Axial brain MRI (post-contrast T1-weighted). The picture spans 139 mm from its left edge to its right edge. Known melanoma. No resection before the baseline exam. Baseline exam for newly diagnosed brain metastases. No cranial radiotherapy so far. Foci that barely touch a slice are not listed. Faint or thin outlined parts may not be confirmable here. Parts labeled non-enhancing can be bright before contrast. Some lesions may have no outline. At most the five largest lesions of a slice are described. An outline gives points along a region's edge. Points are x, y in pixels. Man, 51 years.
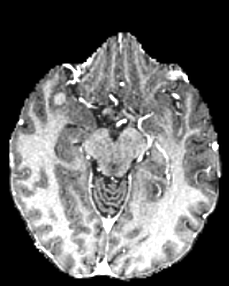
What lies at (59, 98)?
An enhancing metastasis in the right temporo-insular region measures 8 × 7 mm.
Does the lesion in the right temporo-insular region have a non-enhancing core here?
No non-enhancing core is outlined in it.